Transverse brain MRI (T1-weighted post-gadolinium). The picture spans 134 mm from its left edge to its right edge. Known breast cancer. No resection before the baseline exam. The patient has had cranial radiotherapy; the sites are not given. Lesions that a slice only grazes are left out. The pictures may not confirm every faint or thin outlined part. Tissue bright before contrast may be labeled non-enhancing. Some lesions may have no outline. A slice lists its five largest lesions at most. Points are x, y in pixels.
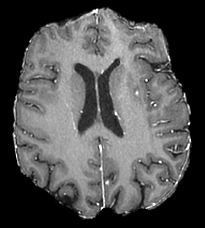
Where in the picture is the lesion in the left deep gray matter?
(136, 93).
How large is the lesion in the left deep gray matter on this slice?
About 4 mm.
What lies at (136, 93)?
An enhancing lesion in the left deep gray matter measures 4 mm.